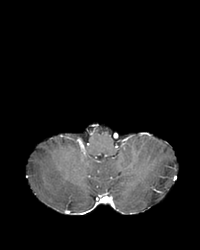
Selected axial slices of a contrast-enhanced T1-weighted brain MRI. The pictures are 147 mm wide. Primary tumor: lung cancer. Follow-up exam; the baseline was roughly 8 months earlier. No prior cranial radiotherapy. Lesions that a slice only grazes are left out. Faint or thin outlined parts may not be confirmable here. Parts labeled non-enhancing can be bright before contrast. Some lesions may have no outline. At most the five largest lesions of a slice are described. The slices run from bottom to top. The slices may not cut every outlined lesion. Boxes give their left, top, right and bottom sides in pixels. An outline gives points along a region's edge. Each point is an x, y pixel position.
Slice 1: No metastasis recorded here.
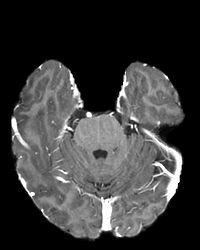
Slice 2: No metastasis recorded here.
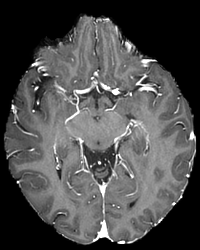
Slice 3: No lesion marked on this slice.
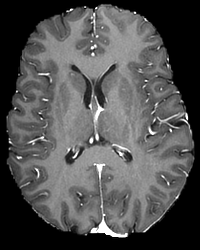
Slice 4: No lesion marked on this slice.
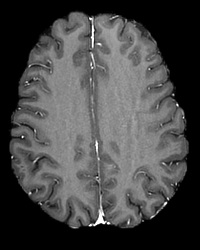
Slice 5: No metastasis recorded here.
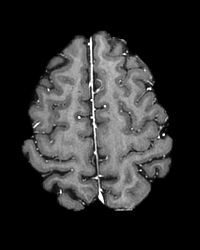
Slice 6: No lesion marked on this slice.
The exam has no outlined metastasis.